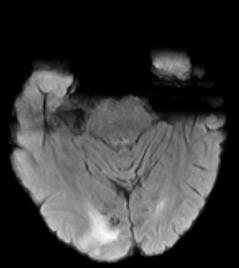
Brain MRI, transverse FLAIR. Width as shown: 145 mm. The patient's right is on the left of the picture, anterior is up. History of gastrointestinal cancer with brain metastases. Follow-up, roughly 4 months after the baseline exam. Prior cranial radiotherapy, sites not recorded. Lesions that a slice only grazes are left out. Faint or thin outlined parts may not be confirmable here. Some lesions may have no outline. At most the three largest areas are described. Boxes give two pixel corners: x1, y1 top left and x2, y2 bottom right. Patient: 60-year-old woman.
- Bright signal of 33 × 26 mm, edema or treatment change, joins two lesions; the largest, 5 × 5 mm, lies in the right parieto-occipital region. Extent of the bright signal: box x1=78 y1=204 x2=119 y2=257.